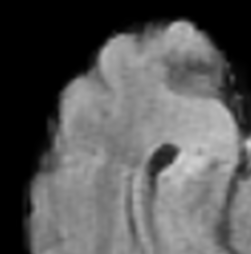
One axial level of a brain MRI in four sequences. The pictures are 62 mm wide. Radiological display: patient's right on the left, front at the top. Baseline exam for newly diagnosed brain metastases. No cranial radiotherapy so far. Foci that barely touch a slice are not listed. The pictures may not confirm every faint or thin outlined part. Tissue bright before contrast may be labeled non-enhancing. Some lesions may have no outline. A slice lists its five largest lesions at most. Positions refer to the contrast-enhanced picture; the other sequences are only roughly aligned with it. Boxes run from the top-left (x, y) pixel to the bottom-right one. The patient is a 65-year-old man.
T2 FLAIR image.
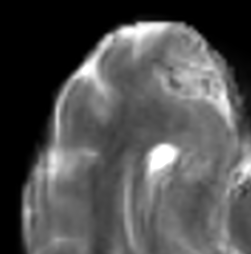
T2-weighted image.
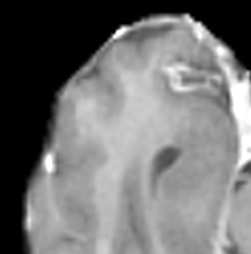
Post-contrast T1-weighted image.
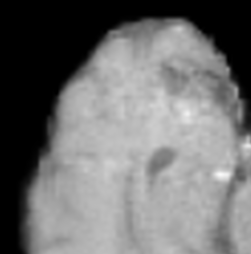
Pre-contrast T1-weighted image.
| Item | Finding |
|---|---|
| Lesion 1 | poorly enhancing lesion in the right temporal lobe, 6 × 4 mm, no edema outlined; box (76, 98) to (95, 116) |